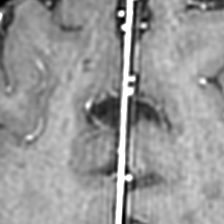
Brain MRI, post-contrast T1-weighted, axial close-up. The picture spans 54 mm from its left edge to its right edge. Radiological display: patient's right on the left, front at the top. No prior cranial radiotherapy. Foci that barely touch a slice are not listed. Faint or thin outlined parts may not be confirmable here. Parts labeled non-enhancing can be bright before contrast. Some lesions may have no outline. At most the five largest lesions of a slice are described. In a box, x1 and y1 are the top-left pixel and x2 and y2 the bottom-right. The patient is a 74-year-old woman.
Findings: A faint lesion in the paramedian frontal region measures 4 mm. Position: box x1=136 y1=159 x2=147 y2=172.
Impression: Poorly enhancing lesion in the paramedian frontal region.